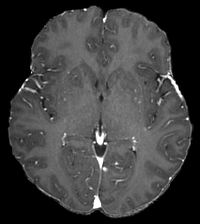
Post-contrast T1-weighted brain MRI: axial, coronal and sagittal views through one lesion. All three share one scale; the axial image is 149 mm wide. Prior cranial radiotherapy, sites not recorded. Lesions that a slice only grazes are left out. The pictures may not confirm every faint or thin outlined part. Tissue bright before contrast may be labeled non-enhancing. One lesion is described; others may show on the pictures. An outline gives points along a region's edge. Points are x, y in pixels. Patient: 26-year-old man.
Axial: 6 × 5 mm, outline (103, 166) (108, 168) (107, 173) (103, 173) (103, 171) (101, 170).
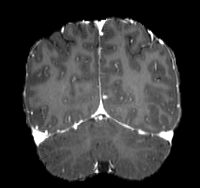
Coronal: 6 × 5 mm, outline (102, 95) (108, 95) (108, 100) (103, 100).
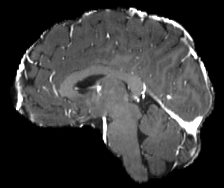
Sagittal: 6 × 5 mm, outline (166, 95) (171, 95) (173, 99) (168, 101).
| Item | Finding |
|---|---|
| Lesion | metastasis in the paramedian parieto-occipital region |
| Size | 6 × 5 mm axial, 5 mm high, 0.04 mL |